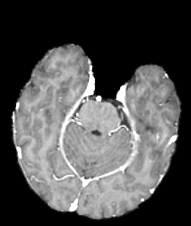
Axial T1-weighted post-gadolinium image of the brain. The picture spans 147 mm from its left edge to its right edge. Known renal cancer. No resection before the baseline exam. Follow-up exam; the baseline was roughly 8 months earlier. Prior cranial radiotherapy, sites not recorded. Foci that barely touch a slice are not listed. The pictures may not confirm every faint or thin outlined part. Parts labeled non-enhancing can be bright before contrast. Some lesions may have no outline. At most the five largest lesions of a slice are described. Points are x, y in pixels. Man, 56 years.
A thin, surface-based enhancing metastasis over the right temporal region measures 22 mm long and up to 3 mm thick. Location in the picture: (14, 116).